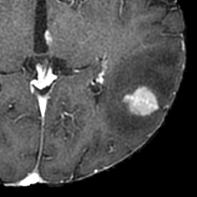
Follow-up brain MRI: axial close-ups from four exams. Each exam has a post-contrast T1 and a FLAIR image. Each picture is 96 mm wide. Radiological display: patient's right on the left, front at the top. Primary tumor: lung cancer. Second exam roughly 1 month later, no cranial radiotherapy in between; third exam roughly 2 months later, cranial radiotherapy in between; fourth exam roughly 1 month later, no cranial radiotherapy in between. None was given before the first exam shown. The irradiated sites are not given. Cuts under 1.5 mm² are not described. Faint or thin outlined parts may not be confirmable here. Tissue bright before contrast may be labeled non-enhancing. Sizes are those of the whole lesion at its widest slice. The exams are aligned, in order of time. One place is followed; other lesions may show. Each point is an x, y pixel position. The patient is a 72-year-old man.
First exam: 20 × 16 mm, 2.3 mL, (142, 101).
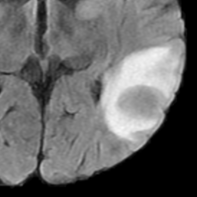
First exam, FLAIR: edema 53 × 35 mm at this level, 24 mL in all.
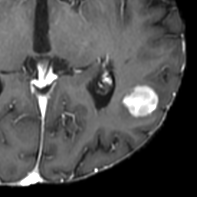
Second exam: 19 × 16 mm, 2.7 mL, (142, 100).
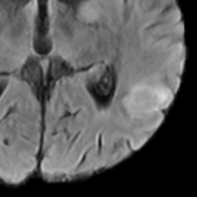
Second exam, FLAIR: edema 25 × 20 mm at this level, 2.7 mL in all.
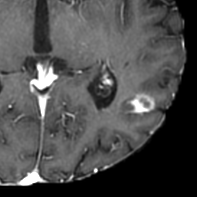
Third exam: 13 × 10 mm, 0.66 mL, (141, 103).
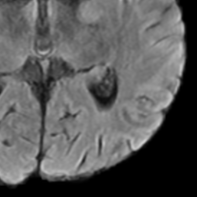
Third exam, FLAIR image.
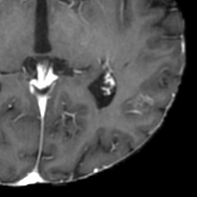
Fourth exam: 13 × 8 mm, 0.20 mL, faint, (142, 98).
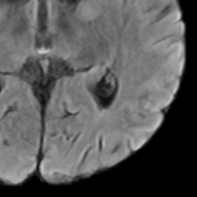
Fourth exam, FLAIR image.
- A lesion in the left temporoparietal region is followed.
- On the second exam, it measures about the same, 19 mm.
- On the third exam, it decreased from 19 to 13 mm (volume 2.7 to 0.66 mL).
- On the fourth exam, it measures 13 mm against 13 mm before (volume 0.66 to 0.20 mL).
- Over the same time the edema decreased from 24 to 0 mL.